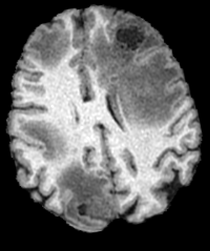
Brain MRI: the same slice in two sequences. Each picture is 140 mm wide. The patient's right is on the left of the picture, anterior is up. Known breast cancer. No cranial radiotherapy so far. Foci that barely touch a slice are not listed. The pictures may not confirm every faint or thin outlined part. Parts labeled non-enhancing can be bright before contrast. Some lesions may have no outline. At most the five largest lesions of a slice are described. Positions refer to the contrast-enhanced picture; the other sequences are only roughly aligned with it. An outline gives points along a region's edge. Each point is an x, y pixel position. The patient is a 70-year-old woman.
Unenhanced T1-weighted image.
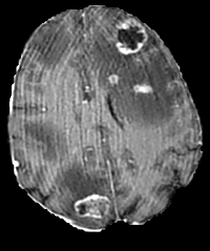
Post-contrast T1-weighted image.
- Five lesions are outlined on this slice.
- A lesion in the right frontoparietal region measures 6 × 3 mm. It barely stands out from the surrounding brain here. Location in the picture: outline 75,147 77,147 78,150 75,153 75,154 72,154 71,153.
- In the right parieto-occipital region there is an enhancing lesion, 25 × 18 mm. It is partly non-enhancing. Position: outline 93,193 106,195 111,200 108,216 104,219 80,218 75,212 75,201.
- There is an enhancing metastasis in the left cerebral hemisphere, measuring 8 × 8 mm. Position: outline 110,75 118,75 119,83 111,85 108,82 108,77.
- A centrally non-enhancing metastasis, 26 × 24 mm, lies in the left frontal lobe. It enhances as a rim around a non-enhancing center. In the picture: outline 129,18 143,24 148,40 136,54 125,56 119,53 111,38 116,25.
- An enhancing lesion in the left frontal lobe measures 14 × 8 mm. In the picture: outline 143,82 150,85 154,92 136,95 132,87.